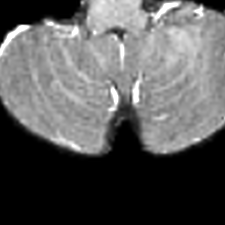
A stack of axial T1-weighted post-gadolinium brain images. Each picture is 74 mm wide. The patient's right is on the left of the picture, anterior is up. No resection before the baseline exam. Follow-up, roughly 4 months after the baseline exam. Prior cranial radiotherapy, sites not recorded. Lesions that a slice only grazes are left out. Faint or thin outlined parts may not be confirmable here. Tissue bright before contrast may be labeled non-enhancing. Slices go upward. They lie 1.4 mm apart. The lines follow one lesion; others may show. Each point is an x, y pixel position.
Slice 1: the lesion has no outline here.
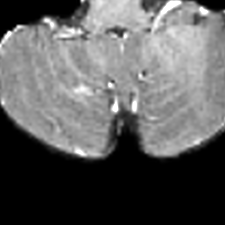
Slice 2: 4 mm, (82, 89).
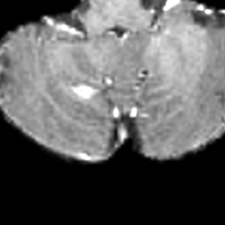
Slice 3: 9 × 6 mm, (84, 92).
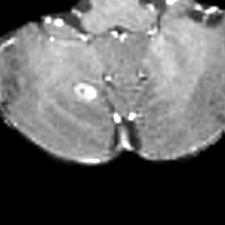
Slice 4: 8 × 7 mm, (86, 93).
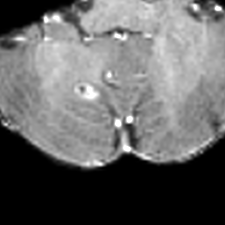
Slice 5: 9 × 8 mm, with a non-enhancing core, (85, 91).
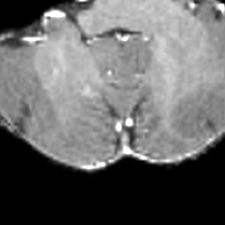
Slice 6: 9 × 7 mm, with a non-enhancing core, (84, 91).
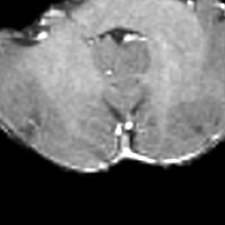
Slice 7: 3 mm, with a non-enhancing core, (90, 98).
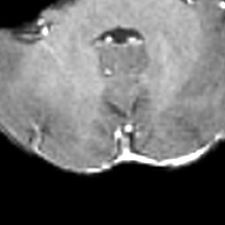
Slice 8: 3 mm, faint, (91, 98).
There is a ring-enhancing lesion in the right cerebellar hemisphere. Overall size: 9 × 8 mm axially, 9 mm craniocaudally; volume 0.21 mL. About 32% of the lesion does not enhance.